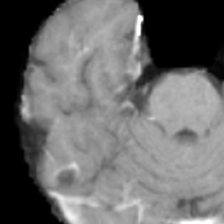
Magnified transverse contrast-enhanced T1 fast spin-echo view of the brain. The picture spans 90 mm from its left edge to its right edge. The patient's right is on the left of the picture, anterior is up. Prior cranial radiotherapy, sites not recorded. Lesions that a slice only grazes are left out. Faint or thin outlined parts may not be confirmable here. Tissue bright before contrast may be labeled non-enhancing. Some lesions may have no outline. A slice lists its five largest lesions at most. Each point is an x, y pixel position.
A resection cavity of 9 × 7 mm lies in the right temporal lobe. Position: (65, 178). There is enhancing tissue at the cavity margin in the right temporal lobe, measuring 11 mm long and up to 3 mm thick. It barely stands out from the surrounding brain here. Position: (73, 166).